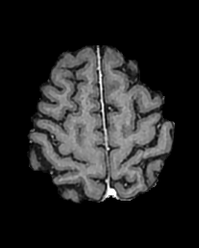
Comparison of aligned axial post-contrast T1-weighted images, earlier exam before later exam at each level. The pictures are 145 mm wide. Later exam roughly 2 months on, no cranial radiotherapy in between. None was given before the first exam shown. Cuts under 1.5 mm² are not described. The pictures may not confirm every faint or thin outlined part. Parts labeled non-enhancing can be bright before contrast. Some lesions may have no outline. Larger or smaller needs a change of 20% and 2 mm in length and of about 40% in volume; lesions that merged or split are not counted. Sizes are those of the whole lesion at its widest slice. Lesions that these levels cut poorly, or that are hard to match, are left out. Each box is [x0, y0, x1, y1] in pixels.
Level 1, earlier: no lesion outlined.
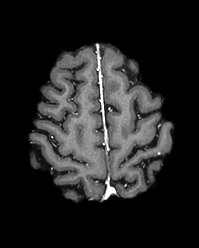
Level 1, later: the lesion in the left frontoparietal region is new, measuring 3 mm, box [157, 152, 160, 155]; the lesion in the left parietal lobe is new, measuring 3 mm, box [130, 190, 132, 192].
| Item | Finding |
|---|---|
| Changes | two new |